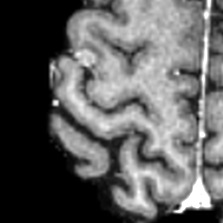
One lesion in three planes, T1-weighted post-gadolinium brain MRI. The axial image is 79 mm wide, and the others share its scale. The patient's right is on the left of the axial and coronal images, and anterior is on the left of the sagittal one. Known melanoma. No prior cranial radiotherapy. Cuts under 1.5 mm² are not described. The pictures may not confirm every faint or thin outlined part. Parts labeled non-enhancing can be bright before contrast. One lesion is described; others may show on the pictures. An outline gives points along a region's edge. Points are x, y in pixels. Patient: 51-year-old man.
Axial: 9 × 7 mm, outline 79,49 92,49 98,60 86,67 74,57.
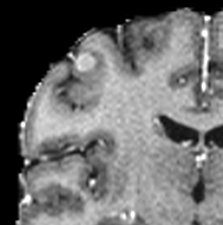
Coronal: 8 × 8 mm, outline 86,51 90,51 97,61 92,71 80,73 74,67 74,60 79,53.
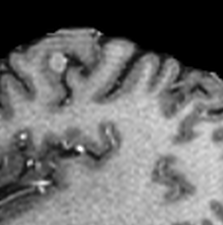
Sagittal: 8 × 7 mm, outline 55,49 69,58 61,75 47,68.
{"lesion": "enhancing nodule in the right frontal lobe", "size": "9 × 7 mm axial, 8 mm high, 0.18 mL"}